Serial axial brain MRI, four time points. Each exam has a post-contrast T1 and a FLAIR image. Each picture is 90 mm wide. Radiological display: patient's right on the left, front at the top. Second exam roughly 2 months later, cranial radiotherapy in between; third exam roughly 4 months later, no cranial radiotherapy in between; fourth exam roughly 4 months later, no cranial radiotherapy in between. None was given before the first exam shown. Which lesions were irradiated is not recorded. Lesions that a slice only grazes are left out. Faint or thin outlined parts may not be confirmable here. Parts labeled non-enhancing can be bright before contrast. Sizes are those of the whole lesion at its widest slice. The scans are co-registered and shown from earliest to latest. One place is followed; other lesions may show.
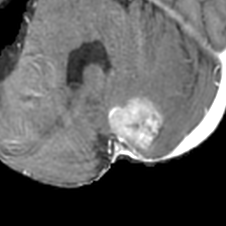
First exam: 26 × 24 mm, 5.1 mL.
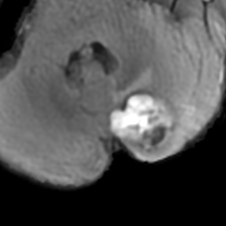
First exam, FLAIR: edema 19 × 6 mm at this level, 2.8 mL in all.
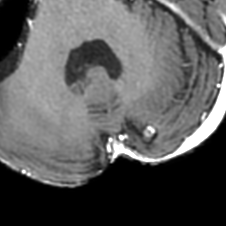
Second exam: 11 × 4 mm, 0.14 mL.
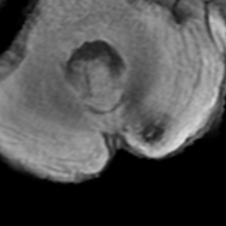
Second exam, FLAIR image.
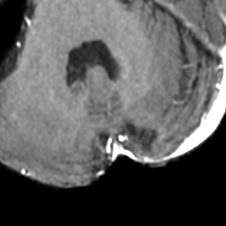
Third exam: no lesion outlined at this place.
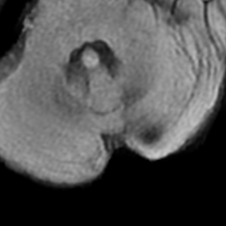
Third exam, FLAIR image.
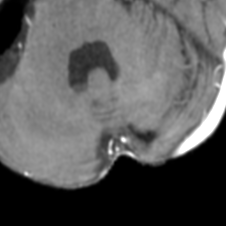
Fourth exam: no lesion outlined at this place.
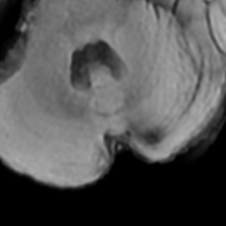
Fourth exam, FLAIR image.
- The images follow a metastasis in the left cerebellar hemisphere.
- On the second exam, it has shrunk from 26 to 11 mm (volume 5.1 to 0.14 mL).
- On the third exam, it is not outlined any more (11 mm before).
- On the fourth exam, it still has no outline.